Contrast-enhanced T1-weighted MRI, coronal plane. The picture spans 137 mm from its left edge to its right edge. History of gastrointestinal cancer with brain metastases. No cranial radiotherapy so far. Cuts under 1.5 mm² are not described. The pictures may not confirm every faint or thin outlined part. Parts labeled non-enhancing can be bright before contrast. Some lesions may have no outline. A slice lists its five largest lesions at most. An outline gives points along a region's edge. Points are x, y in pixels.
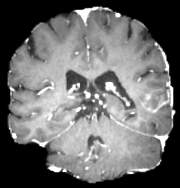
- A resection cavity of 23 × 12 mm lies in the left temporal lobe. Position: outline 166,87 169,87 166,90 166,95 168,96 168,99 165,100 164,101 165,102 152,110 149,106 146,107 148,103 147,101 151,100 154,91 161,91.
- There is enhancing tissue at the cavity margin in the left temporal lobe, measuring 24 × 18 mm. In the picture: outline 160,88 165,88 162,91 155,91 151,101 147,102 147,106 148,107 151,105 150,107 153,110 164,102 164,100 168,98 166,96 166,90 170,94 169,103 159,112 154,114 148,113 141,107 142,97 148,91 153,91.